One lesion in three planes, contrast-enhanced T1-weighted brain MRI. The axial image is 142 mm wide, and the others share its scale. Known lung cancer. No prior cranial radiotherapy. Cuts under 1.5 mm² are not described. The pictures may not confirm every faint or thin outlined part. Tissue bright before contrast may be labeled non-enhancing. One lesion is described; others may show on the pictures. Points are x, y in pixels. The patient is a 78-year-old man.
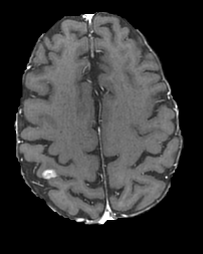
Axial: 11 × 8 mm, (47, 174).
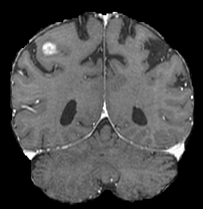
Coronal: 12 × 11 mm, (48, 48).
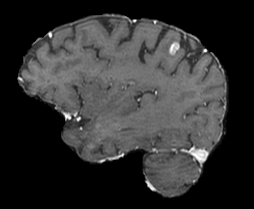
Sagittal: 12 × 7 mm, (175, 45).
Findings: The images show an enhancing lesion in the right parietal lobe. It measures 11 × 8 mm in the axial plane and 10 mm in total height, with a volume of 0.43 mL.